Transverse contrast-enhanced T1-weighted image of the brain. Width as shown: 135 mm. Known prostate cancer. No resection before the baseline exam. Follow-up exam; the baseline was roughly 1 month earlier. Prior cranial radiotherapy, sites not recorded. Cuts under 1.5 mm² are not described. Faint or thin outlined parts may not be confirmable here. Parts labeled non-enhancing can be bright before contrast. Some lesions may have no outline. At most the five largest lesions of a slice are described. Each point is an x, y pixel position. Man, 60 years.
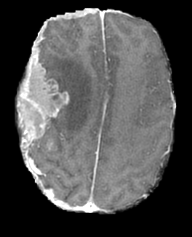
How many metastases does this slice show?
One: 144 mm from end to end in three parts over the right cerebral hemisphere.
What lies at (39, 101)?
A plaque-like enhancing deposit over the right cerebral hemisphere measures 144 mm from end to end in three parts. It has a part labeled non-enhancing.